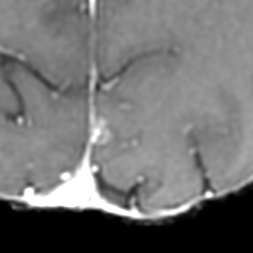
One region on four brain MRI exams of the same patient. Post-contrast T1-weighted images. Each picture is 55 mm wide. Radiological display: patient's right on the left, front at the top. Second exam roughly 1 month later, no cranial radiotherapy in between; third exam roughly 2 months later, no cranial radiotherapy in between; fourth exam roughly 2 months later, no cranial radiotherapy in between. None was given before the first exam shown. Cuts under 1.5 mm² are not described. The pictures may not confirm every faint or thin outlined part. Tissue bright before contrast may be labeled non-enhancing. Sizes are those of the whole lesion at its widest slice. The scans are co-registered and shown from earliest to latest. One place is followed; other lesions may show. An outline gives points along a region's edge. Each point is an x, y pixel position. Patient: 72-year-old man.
First exam: 7 × 4 mm, 0.11 mL, outline (98, 114) (113, 126) (113, 140) (106, 146) (95, 146) (91, 140).
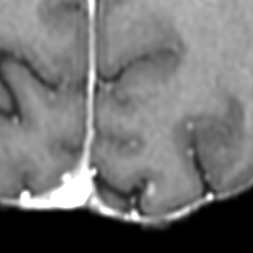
Second exam: no lesion outlined at this place.
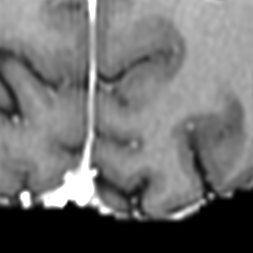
Third exam: no lesion outlined at this place.
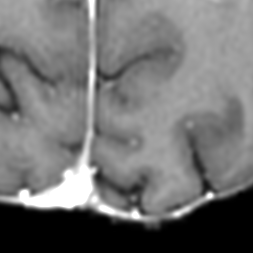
Fourth exam: no lesion outlined at this place.
- Target: a metastasis in the paramedian parieto-occipital region.
- On the second exam, it is no longer outlined (previously 7 mm).
- On the third exam, it still has no outline.
- On the fourth exam, it still has no outline.